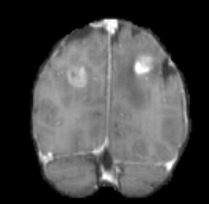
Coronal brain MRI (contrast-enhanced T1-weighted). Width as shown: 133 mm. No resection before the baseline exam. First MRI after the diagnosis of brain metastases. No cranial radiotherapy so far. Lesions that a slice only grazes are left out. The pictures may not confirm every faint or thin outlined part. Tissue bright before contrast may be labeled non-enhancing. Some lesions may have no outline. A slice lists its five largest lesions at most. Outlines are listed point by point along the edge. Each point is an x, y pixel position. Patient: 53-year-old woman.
Findings: Two metastases lie at this level. A metastasis in the right parieto-occipital region measures 17 × 16 mm. Its center does not enhance. Position: outline 70,66 84,66 88,74 87,87 84,89 74,89 69,85 66,70. An enhancing metastasis in the left parieto-occipital region measures 17 × 14 mm. Location in the picture: outline 138,55 150,55 156,60 153,71 146,75 147,78 135,78 134,64.
Impression: Multiple brain metastases.